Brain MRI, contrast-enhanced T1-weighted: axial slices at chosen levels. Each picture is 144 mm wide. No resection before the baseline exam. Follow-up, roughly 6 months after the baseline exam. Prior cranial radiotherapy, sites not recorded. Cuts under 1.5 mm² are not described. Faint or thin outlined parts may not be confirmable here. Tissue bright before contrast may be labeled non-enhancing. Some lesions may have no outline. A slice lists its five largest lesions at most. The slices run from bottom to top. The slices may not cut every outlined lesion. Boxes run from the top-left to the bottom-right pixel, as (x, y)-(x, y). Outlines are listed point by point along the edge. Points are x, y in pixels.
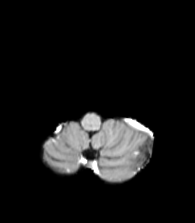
Slice 1: Enhancing metastasis in the left cerebellar hemisphere, 4 mm.
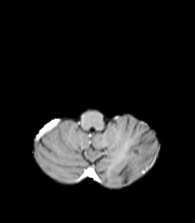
Slice 2: Surgical cavity in the left cerebellar hemisphere, 5 mm.
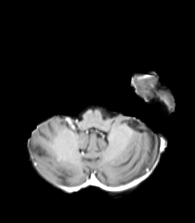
Slice 3: Lesion in the right cerebellar hemisphere, 3 mm, box (56, 158)-(60, 162).
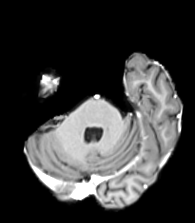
Slice 4: Poorly enhancing lesion in the left temporal lobe, 4 mm, box (141, 71)-(145, 76).
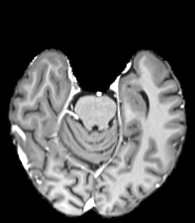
Slice 5: Metastasis near the tentorium on the right, 8 × 4 mm.
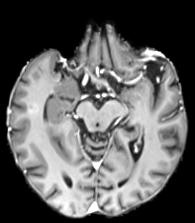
Slice 6: Lesion in the right temporal lobe, 8 × 7 mm.
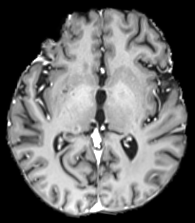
Slice 7: Lesion in the right deep gray matter, 8 × 6 mm, outline (79, 125) (82, 128) (81, 132) (77, 134) (72, 133) (72, 128).
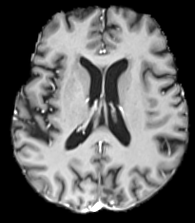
Slice 8: Enhancing metastasis in the left parieto-occipital region, 5 × 4 mm.
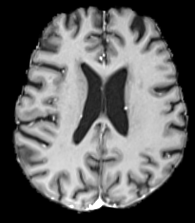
Slice 9: Lesion in the paramedian parieto-occipital region, 4 mm, box (106, 197)-(110, 202).
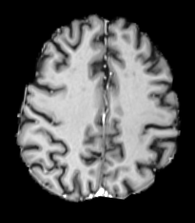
Slice 10: No metastasis recorded here.
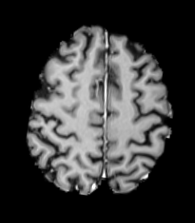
Slice 11: No lesion marked on this slice.
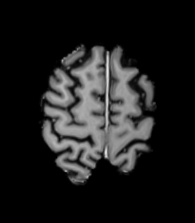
Slice 12: No metastasis recorded here.
- Number of metastases: eight; total tumor volume 0.51 mL.
- The largest by volume, 8 × 6 mm, is in the right deep gray matter.
- Surgical cavity in the left cerebellar hemisphere, 5 mm, with no outlined tumor touching it.